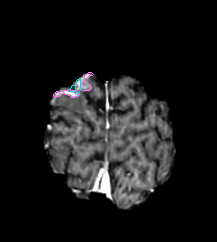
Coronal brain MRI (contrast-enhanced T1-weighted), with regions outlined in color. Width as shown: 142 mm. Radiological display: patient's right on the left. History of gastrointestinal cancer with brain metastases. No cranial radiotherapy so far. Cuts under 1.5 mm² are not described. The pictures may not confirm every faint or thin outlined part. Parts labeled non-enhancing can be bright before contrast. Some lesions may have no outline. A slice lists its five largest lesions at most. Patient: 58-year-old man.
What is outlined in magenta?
There is enhancement along the surgical cavity over the right frontoparietal region, measuring 29 mm from end to end in four parts.
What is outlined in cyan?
A resection cavity of 10 × 3 mm lies in the right frontoparietal region.